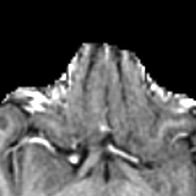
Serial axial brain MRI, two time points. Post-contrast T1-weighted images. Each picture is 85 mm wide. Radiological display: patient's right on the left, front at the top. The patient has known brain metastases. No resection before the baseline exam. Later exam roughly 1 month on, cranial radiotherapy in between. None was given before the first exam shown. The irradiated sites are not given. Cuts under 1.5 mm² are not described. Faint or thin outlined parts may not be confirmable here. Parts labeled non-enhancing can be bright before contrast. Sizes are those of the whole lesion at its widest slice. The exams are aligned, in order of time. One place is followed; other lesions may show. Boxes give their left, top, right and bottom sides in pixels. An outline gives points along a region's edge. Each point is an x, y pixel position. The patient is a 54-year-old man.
First exam: 6 × 4 mm, 0.02 mL, box left=101, top=124, right=109, bottom=131.
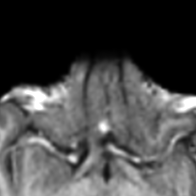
Second exam: 8 × 7 mm, 0.09 mL, outline (104, 119) (108, 120) (110, 129) (107, 134) (102, 135) (100, 131) (95, 131) (93, 127).
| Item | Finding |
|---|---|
| Lesion | lesion in the paramedian frontal region |
| Second exam | measures 8 mm, previously 6 mm (volume 0.02 to 0.09 mL) |